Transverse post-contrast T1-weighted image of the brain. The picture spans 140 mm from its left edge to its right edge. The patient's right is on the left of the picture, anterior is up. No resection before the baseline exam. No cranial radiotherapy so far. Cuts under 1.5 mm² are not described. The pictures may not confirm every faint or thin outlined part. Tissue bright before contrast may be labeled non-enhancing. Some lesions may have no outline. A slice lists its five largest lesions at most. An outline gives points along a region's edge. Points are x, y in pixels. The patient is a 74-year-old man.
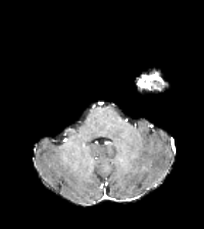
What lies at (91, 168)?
There is a metastatic lesion in the right cerebellar hemisphere, measuring 13 × 6 mm. It has a part labeled non-enhancing.
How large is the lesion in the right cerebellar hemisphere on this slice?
About 13 × 6 mm.
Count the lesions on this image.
One: 13 × 6 mm in the right cerebellar hemisphere.